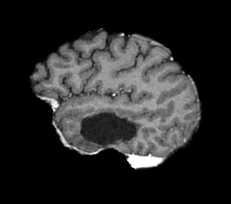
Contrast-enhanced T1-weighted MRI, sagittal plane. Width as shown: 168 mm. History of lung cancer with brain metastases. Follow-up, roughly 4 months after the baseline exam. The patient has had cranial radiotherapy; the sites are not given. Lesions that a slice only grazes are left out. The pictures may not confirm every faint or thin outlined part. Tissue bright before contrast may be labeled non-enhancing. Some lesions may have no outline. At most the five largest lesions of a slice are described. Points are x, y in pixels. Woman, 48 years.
Findings: Postoperative cavity in the left temporal lobe, 42 × 26 mm. Position: (105, 129).
Impression: Surgical cavity.